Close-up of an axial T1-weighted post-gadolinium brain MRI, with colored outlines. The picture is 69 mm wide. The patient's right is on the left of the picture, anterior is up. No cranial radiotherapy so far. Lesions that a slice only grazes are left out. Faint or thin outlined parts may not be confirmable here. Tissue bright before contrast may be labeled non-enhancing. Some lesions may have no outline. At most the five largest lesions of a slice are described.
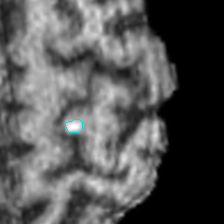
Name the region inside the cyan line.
An enhancing metastasis, 5 × 4 mm, lies in the left frontoparietal region.